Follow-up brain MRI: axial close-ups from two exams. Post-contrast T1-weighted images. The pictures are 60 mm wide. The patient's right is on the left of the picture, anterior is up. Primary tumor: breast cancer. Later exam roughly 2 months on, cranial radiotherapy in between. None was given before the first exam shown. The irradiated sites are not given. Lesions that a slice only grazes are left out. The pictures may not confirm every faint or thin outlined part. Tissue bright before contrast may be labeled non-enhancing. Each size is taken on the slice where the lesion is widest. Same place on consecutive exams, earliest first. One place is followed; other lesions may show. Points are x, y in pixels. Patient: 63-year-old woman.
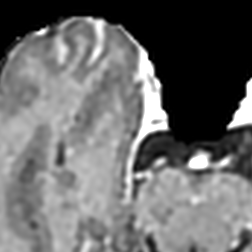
First exam: 2 mm, 0.004 mL, (70, 152).
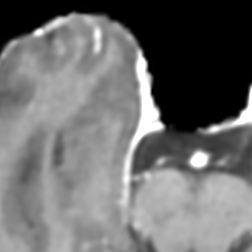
Second exam: no lesion outlined at this place.
Findings: The images follow a lesion in the right temporal lobe. On the second exam, it has no outline now; it measured 2 mm.
Impression: Lesion in the right temporal lobe: no longer outlined.